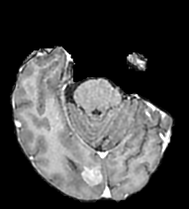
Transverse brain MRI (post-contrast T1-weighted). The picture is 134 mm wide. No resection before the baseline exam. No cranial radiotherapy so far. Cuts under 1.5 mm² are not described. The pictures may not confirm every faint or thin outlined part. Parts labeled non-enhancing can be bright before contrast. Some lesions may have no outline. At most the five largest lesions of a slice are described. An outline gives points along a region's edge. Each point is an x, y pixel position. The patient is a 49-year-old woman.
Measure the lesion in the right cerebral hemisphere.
About 17 × 16 mm.
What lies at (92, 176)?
An enhancing metastasis, 17 × 16 mm, lies in the right cerebral hemisphere.